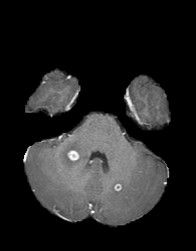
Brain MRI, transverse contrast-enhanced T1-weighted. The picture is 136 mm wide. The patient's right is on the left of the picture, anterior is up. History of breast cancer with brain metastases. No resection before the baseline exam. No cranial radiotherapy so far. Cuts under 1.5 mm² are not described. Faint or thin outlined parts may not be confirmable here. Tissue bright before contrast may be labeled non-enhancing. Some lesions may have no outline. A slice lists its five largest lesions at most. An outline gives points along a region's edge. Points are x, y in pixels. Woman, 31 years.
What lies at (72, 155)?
In the right cerebellar hemisphere there is a metastasis, 10 × 8 mm.
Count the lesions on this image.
Two: 10 × 8 mm in the right cerebellar hemisphere and 7 × 6 mm in the left cerebellar hemisphere.